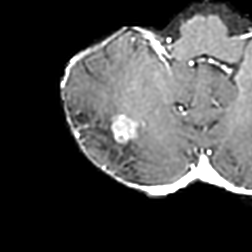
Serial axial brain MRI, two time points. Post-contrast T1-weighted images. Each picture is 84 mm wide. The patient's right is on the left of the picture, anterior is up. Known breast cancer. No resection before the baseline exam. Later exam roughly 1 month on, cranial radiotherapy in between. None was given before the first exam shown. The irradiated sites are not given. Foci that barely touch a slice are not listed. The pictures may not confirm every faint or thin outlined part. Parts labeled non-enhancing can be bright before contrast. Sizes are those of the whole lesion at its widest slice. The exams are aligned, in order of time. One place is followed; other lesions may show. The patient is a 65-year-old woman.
First exam: 12 × 11 mm, 0.42 mL.
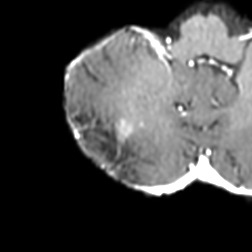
Second exam: 9 × 7 mm, 0.13 mL.
{"lesion": "lesion in the right cerebellar hemisphere", "second exam": "is smaller: 9 mm, previously 12 mm"}